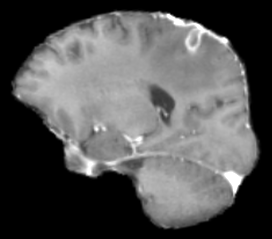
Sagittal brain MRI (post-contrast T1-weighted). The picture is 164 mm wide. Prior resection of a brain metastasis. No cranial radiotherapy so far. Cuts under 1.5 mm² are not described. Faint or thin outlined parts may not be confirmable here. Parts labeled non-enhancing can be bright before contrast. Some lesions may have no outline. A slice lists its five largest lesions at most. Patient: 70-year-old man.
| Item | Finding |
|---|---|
| Cavity | in the right frontoparietal region, 12 × 6 mm |
| Lesion 1 | enhancing tissue at the cavity margin in the right frontoparietal region, 18 mm long and up to 5 mm thick |